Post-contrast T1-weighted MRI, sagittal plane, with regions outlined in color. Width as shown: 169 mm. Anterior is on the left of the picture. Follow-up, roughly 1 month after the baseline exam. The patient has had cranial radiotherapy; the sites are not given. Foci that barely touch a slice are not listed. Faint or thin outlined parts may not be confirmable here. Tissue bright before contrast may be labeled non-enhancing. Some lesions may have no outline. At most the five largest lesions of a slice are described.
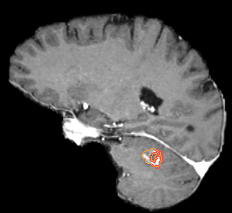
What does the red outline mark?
Postoperative cavity in the left cerebellar hemisphere, 10 × 9 mm.
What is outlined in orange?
Enhancement along the surgical cavity in the left posterior fossa measures 15 × 12 mm.